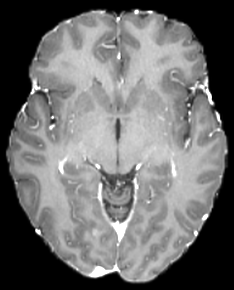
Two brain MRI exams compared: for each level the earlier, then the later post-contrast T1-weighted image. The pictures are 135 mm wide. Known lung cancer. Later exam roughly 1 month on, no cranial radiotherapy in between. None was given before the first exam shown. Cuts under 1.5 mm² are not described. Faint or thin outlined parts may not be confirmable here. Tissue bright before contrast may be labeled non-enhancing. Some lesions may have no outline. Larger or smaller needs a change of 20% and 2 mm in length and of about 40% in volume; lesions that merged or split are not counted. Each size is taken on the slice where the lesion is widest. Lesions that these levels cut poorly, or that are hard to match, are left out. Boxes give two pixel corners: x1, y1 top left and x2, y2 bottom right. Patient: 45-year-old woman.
Level 1, earlier: lesion near the tentorium on the right, 5 mm, faint, box x1=92 y1=227 x2=97 y2=235.
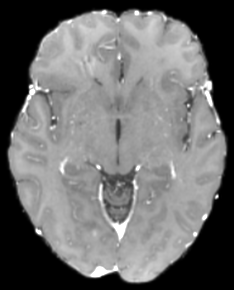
Level 1, later: the lesion near the tentorium on the right measures 5 mm against 5 mm before (volume 0.04 to 0.03 mL), box x1=91 y1=230 x2=98 y2=237.
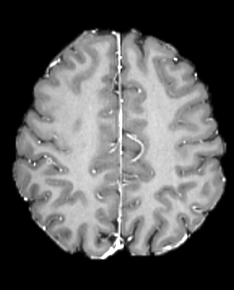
Level 2, earlier: lesion in the right parietal lobe, 6 mm, faint, box x1=45 y1=157 x2=55 y2=164.
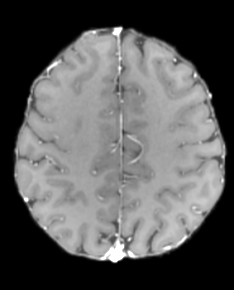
Level 2, later: the lesion in the right parietal lobe measures 5 mm against 6 mm before (volume 0.05 to 0.05 mL), box x1=47 y1=157 x2=54 y2=165.
Lesions described: two.